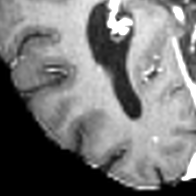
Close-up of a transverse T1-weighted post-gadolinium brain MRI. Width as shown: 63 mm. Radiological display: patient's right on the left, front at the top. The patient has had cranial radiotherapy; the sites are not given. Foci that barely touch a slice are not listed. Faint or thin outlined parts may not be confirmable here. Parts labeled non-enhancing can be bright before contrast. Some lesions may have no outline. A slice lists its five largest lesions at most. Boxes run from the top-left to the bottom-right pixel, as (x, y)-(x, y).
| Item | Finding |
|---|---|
| Lesion 1 | enhancing lesion in the right occipital lobe, 2 mm; box (153, 136)-(158, 143) |